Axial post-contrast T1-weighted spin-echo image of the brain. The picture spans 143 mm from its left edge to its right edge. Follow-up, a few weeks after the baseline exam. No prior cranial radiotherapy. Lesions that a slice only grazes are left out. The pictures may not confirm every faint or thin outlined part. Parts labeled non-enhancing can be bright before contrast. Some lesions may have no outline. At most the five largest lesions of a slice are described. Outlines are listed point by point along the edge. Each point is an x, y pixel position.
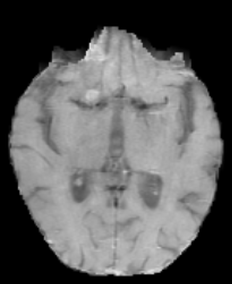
There is a metastasis in the right cerebral hemisphere, measuring 10 × 9 mm. Position: outline (91, 88) (96, 89) (100, 97) (94, 103) (87, 101) (84, 96) (86, 90).